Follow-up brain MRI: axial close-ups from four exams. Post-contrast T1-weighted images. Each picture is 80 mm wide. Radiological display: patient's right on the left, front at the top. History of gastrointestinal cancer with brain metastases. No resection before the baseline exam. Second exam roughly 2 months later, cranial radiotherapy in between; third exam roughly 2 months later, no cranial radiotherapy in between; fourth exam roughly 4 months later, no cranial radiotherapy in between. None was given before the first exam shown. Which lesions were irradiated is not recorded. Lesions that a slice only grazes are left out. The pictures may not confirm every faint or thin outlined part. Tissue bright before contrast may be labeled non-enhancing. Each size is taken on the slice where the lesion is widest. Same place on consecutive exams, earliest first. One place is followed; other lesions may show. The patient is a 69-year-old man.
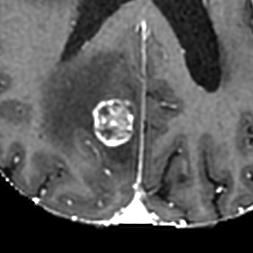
First exam: 17 × 15 mm, 1.7 mL.
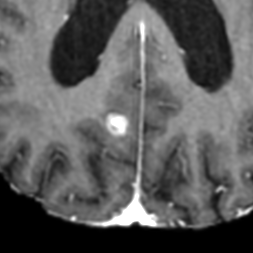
Second exam: 9 × 8 mm, 0.24 mL.
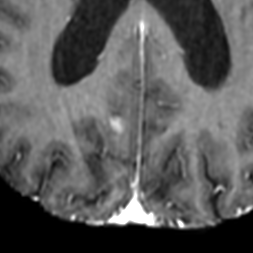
Third exam: 7 × 6 mm, 0.09 mL.
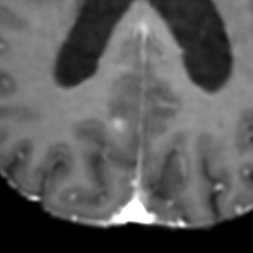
Fourth exam: 6 × 5 mm, 0.05 mL.
A lesion in the right parietal lobe is followed. On the second exam, it has shrunk from 17 to 9 mm. On the third exam, it measures 7 mm, previously 9 mm (volume 0.24 to 0.09 mL). On the fourth exam, it measures 6 mm against 7 mm before (volume 0.09 to 0.05 mL).